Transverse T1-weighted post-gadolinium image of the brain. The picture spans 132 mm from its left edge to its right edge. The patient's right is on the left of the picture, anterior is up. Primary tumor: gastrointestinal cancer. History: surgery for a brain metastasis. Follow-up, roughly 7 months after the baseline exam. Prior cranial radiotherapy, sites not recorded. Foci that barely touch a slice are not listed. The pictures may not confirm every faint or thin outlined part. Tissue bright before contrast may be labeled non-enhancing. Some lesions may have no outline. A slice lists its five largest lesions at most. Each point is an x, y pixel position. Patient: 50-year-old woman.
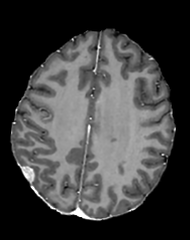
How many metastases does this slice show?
One: 17 × 9 mm in the right parieto-occipital region.
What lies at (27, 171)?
There is an enhancing metastasis in the right parieto-occipital region, measuring 17 × 9 mm.